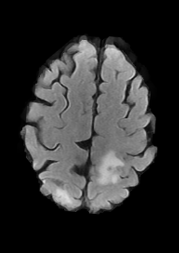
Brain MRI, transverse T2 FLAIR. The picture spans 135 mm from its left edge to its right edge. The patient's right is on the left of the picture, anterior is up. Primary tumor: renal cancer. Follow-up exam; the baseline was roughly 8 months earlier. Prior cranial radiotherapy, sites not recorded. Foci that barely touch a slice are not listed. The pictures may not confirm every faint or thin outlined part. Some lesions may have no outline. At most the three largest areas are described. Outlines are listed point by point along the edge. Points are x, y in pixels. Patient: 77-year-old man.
- Edema of 27 × 19 mm surrounds an 8 × 7 mm lesion in the left frontoparietal region. Extent of the bright signal: outline (108, 151) (114, 151) (125, 165) (120, 169) (121, 175) (116, 184) (101, 185) (97, 182) (98, 165), except outline (107, 164) (112, 164) (114, 166) (112, 172) (106, 172) (105, 167).
- Bright signal of 16 × 11 mm, edema or treatment change, lies around a 9 × 9 mm lesion in the right parietal lobe. Extent of the bright signal: outline (57, 188) (65, 189) (69, 192) (70, 195) (73, 198) (73, 202) (71, 205) (63, 205) (62, 203) (64, 202) (68, 197) (68, 196) (62, 192) (60, 192) (58, 194) (57, 196) (57, 200) (54, 198) (54, 193).